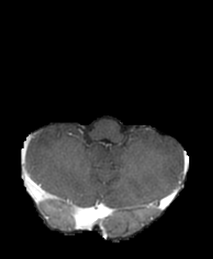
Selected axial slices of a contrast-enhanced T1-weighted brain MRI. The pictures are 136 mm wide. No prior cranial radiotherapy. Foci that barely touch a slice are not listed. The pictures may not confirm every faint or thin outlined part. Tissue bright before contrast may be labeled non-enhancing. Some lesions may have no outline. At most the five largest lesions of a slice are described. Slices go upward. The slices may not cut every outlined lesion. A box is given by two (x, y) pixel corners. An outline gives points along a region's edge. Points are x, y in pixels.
Slice 1: No lesion marked on this slice.
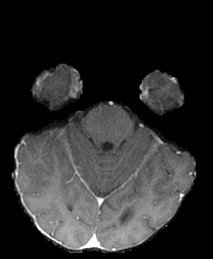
Slice 2: Sheet-like enhancing lesion over the right frontoparietal region, 24 mm from end to end in three parts, parts at outline (34, 218) (36, 218) (36, 221) (38, 223) (38, 228) (36, 227) (36, 225) (34, 222) and outline (41, 231) (44, 231) (46, 233) (47, 233) (47, 236) (43, 233) (42, 233) and (55, 240).
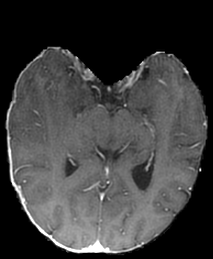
Slice 3: Plaque-like enhancing deposit over the right frontoparietal region, 123 mm from end to end in three parts, parts at outline (10, 103) (12, 103) (12, 109) (10, 111) (10, 115) (7, 118) (6, 113) (10, 107) and outline (7, 120) (9, 120) (10, 131) (10, 149) (12, 157) (12, 177) (15, 183) (18, 186) (21, 186) (21, 194) (25, 199) (24, 203) (30, 215) (34, 221) (57, 242) (67, 247) (70, 247) (76, 252) (68, 251) (56, 245) (48, 237) (46, 237) (30, 221) (29, 217) (24, 210) (21, 204) (21, 199) (15, 191) (15, 188) (12, 186) (10, 178) (10, 161) (8, 144) (6, 141) (6, 121) and outline (27, 65) (30, 65) (30, 67) (27, 70) (26, 70) (21, 76) (21, 78) (19, 80) (19, 83) (17, 85) (17, 89) (15, 91) (17, 95) (15, 98) (15, 103) (13, 103) (11, 102) (14, 99) (14, 86) (15, 85) (16, 80) (18, 78) (21, 71) (23, 70).
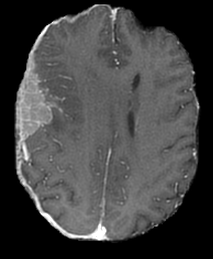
Slice 4: Plaque-like enhancing deposit over the right frontoparietal region, 150 mm from end to end in four parts, largest parts at outline (50, 24) (33, 53) (35, 64) (33, 71) (39, 76) (39, 88) (44, 93) (45, 99) (56, 105) (53, 121) (41, 126) (38, 135) (34, 138) (29, 137) (18, 150) (15, 147) (18, 145) (20, 137) (15, 134) (16, 94) (24, 76) (28, 54) (44, 27) and outline (34, 144) (36, 149) (33, 151) (30, 157) (21, 157) (18, 159) (21, 161) (21, 174) (38, 197) (44, 212) (49, 214) (61, 228) (71, 233) (71, 239) (57, 231) (38, 212) (36, 209) (36, 202) (28, 193) (29, 189) (25, 186) (23, 187) (17, 176) (15, 169) (15, 158) (21, 154) (24, 154) (27, 150) (26, 148) and outline (96, 4) (97, 6) (96, 7) (90, 10) (88, 13) (86, 13) (84, 15) (81, 15) (73, 23) (68, 23) (68, 22) (64, 19) (61, 21) (58, 24) (51, 24) (53, 21) (57, 21) (60, 18) (63, 17) (65, 15) (68, 15) (68, 16) (71, 20) (74, 17) (74, 16) (75, 16) (78, 13) (84, 12) (90, 9) (91, 7).
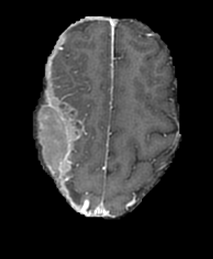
Slice 5: Thin, surface-based enhancing metastasis over the right frontoparietal region, 128 mm from end to end in three parts, parts at outline (64, 32) (67, 39) (52, 61) (52, 76) (54, 94) (61, 101) (68, 102) (78, 110) (78, 116) (71, 119) (79, 123) (83, 130) (82, 136) (74, 143) (77, 164) (65, 174) (67, 181) (65, 185) (72, 199) (80, 206) (79, 211) (70, 206) (70, 202) (56, 187) (38, 142) (38, 132) (41, 130) (38, 128) (37, 117) (46, 97) (44, 91) (47, 87) (45, 65) and outline (87, 16) (88, 17) (91, 17) (92, 16) (103, 16) (103, 21) (99, 21) (98, 20) (94, 20) (93, 21) (85, 21) (83, 23) (80, 23) (74, 27) (71, 27) (70, 26) (71, 24) (74, 24) (77, 21) (79, 21) and outline (89, 212) (92, 215) (87, 217) (83, 213).
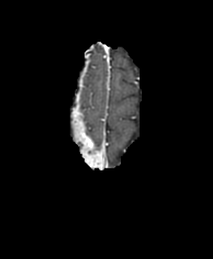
Slice 6: Thin, surface-based enhancing metastasis over the right frontoparietal region, 73 mm long and up to 10 mm thick, outline (85, 54) (90, 55) (88, 57) (88, 68) (83, 79) (83, 90) (79, 96) (79, 110) (85, 116) (83, 120) (86, 128) (85, 133) (93, 141) (94, 148) (100, 152) (100, 164) (97, 165) (99, 168) (95, 169) (91, 169) (85, 163) (80, 154) (81, 148) (73, 141) (74, 131) (71, 124) (73, 118) (71, 114) (76, 99) (75, 94) (79, 90) (79, 77) (85, 66); enhancing metastasis at the surface of the right frontal lobe, 4 mm, box (91, 44)-(94, 50).
Findings: Number of metastases: two; total tumor volume 68 mL. The largest by volume lies over the right frontoparietal region and measures 150 × 47 mm.
Impression: Multiple brain metastases.